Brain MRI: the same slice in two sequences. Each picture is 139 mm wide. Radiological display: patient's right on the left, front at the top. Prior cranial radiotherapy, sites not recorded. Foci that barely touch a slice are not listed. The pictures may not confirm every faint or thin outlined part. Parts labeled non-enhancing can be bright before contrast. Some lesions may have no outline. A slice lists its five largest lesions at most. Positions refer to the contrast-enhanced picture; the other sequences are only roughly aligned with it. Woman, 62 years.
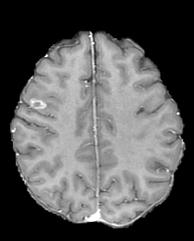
T1-weighted post-gadolinium image.
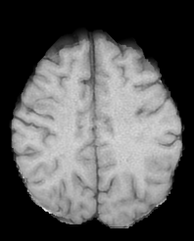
Unenhanced T1-weighted image.
In the right frontal lobe there is an enhancing lesion, 14 × 8 mm. Its center does not enhance.